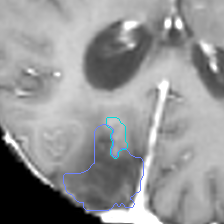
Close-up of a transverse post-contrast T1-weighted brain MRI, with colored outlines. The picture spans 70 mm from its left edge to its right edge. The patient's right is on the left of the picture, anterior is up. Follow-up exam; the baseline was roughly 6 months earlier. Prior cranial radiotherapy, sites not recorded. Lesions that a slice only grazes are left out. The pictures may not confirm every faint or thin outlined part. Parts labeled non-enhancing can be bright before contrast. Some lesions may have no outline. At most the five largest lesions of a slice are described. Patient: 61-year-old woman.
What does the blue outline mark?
There is a surgical cavity in the right parieto-occipital region, 27 × 26 mm on this slice.
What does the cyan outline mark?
There is enhancement along the surgical cavity in the right parieto-occipital region, measuring 13 mm long and up to 4 mm thick. Its enhancement is faint at this level.